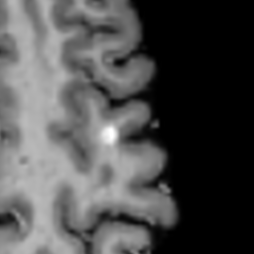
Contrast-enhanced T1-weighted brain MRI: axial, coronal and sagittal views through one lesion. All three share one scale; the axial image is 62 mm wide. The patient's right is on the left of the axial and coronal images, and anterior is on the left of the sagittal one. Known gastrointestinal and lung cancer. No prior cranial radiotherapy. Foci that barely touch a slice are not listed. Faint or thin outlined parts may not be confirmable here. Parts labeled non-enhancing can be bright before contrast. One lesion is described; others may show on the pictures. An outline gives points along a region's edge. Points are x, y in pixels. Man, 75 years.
Axial: 6 × 5 mm, outline 112,124 119,129 119,138 113,144 104,145 98,137 104,127.
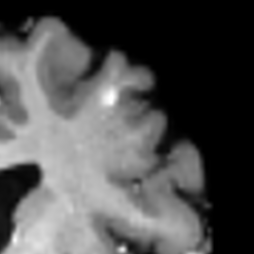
Coronal: 6 × 5 mm, outline 111,86 119,92 119,98 114,101 110,110 105,111 96,100 101,97 102,91 108,90.
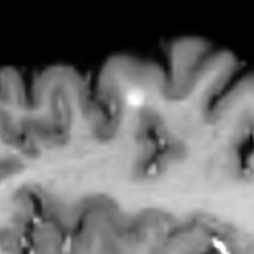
Sagittal: 6 × 5 mm, outline 130,89 145,92 145,103 134,111 126,102.
The images show an enhancing metastasis in the left frontal lobe. Overall size: 6 × 5 mm axially, 6 mm craniocaudally; volume 0.06 mL.